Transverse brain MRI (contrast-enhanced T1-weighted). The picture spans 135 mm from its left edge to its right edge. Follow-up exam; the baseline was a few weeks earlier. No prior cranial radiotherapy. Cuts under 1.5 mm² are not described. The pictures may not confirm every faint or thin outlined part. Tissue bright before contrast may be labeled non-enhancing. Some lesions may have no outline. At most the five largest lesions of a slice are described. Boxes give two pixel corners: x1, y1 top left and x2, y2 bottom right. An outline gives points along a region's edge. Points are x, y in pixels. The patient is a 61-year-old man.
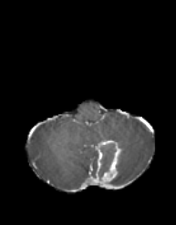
Postoperative cavity in the left cerebellar hemisphere, 28 × 14 mm. Position: box x1=98 y1=143 x2=117 y2=177. Enhancing tissue at the cavity margin in the left cerebellar hemisphere measures 33 mm long and up to 8 mm thick. In the picture: outline 107,139 114,139 115,142 118,142 122,151 116,167 118,171 116,178 112,181 102,181 101,177 109,170 114,154 116,153 116,146 113,143 109,143 106,146 102,146 101,151 103,152 103,160 101,162 100,172 97,173 97,159 99,157 97,145.